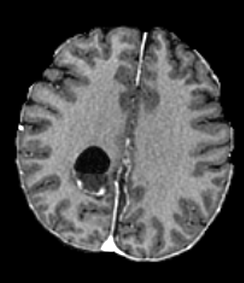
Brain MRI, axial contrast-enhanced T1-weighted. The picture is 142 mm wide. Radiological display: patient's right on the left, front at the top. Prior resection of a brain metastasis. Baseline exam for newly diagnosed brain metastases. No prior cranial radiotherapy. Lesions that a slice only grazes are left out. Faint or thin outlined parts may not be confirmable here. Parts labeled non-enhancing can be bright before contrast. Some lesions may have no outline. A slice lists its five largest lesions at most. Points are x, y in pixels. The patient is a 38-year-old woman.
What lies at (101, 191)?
Enhancement along the surgical cavity, 23 × 9 mm in three parts, lies in the right parieto-occipital region.